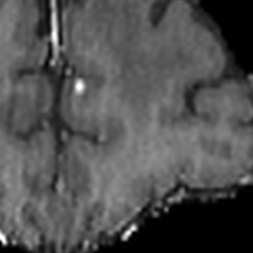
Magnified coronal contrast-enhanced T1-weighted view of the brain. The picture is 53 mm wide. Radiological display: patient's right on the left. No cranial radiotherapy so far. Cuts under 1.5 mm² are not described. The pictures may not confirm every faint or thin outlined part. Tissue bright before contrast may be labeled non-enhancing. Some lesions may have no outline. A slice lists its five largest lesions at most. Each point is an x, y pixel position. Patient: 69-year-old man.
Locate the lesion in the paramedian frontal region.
(79, 89).
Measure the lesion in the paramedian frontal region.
About 4 mm.